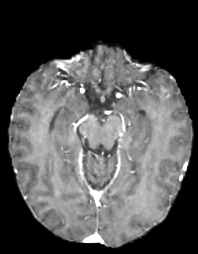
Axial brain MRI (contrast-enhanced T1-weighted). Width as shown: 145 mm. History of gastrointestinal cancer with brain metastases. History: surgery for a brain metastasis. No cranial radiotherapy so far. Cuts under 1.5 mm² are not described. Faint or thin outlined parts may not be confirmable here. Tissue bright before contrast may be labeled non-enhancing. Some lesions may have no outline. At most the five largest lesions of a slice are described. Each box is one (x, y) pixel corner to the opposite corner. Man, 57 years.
{"lesion 1": "enhancing metastasis in the right temporal lobe, 2 mm; box (44, 74) to (46, 76)"}